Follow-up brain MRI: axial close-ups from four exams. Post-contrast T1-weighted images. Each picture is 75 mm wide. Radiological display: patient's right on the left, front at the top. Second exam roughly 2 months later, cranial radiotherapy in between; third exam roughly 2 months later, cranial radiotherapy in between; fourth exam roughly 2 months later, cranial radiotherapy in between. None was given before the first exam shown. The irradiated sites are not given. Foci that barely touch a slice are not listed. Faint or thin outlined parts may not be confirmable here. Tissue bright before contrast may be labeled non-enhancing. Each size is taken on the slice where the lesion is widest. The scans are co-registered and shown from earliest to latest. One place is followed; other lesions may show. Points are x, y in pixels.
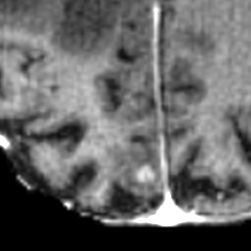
First exam: 7 × 7 mm, 0.11 mL, (145, 173).
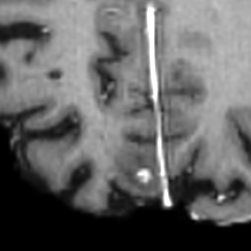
Second exam: 6 × 5 mm, 0.07 mL, (143, 175).
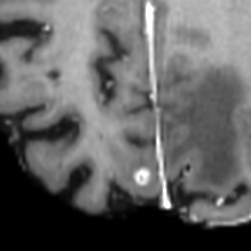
Third exam: 6 × 6 mm, 0.07 mL, (141, 176).
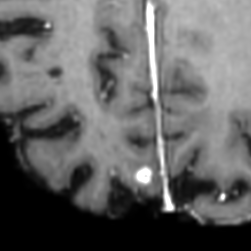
Fourth exam: 6 × 6 mm, 0.09 mL, (144, 176).
Findings: The images follow a lesion in the paramedian parieto-occipital region. On the second exam, it measures 6 mm against 7 mm before (volume 0.11 to 0.07 mL). On the third exam, it measures 6 mm, previously 6 mm (volume 0.07 to 0.07 mL). On the fourth exam, it measures 6 mm against 6 mm before (volume 0.07 to 0.09 mL).